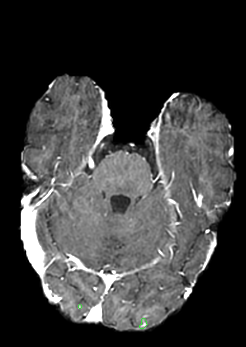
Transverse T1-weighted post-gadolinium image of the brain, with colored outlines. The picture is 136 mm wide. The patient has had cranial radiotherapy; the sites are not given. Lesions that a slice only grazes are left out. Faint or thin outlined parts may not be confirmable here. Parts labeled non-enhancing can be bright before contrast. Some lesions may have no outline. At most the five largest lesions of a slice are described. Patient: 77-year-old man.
Green: tumor.
Findings: Two lesions are outlined on this slice. An enhancing nodule near the tentorium on the right measures 2 mm. Near the tentorium on the left there is an enhancing lesion, 6 × 4 mm.